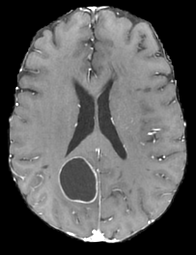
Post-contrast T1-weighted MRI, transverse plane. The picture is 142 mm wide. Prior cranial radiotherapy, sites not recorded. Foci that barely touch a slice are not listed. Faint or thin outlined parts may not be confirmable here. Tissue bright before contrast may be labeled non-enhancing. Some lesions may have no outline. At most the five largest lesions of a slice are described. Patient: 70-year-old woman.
In the right parieto-occipital region there is a largely non-enhancing metastasis, 37 × 30 mm. A rim of enhancement surrounds a non-enhancing core.